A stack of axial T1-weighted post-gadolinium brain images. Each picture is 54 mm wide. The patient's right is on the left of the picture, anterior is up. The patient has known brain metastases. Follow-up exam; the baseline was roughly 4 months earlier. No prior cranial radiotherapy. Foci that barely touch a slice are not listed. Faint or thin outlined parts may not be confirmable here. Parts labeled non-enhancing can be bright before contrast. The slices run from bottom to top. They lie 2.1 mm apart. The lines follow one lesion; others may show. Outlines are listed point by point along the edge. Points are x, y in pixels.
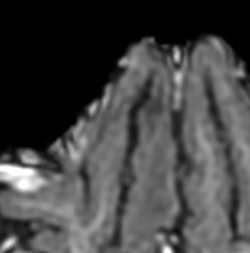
Slice 1: the lesion has no outline here.
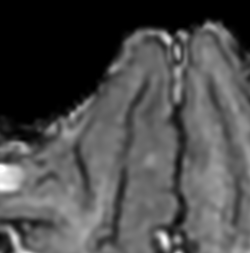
Slice 2: the lesion has no outline here.
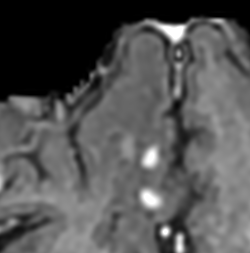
Slice 3: 18 × 8 mm in three parts, parts at outline 128,134 136,146 131,161 115,148 and outline 149,183 157,184 164,194 164,206 159,210 145,209 138,198 142,187 and outline 149,145 157,145 161,157 155,168 144,168 141,164 141,154.
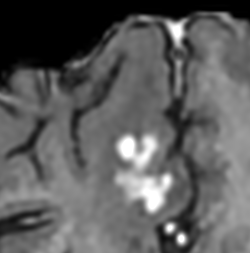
Slice 4: 18 × 13 mm, outline 125,133 138,139 148,133 156,135 158,159 149,172 154,177 164,172 174,176 164,209 156,213 149,213 126,193 122,184 116,183 118,172 131,168 119,160 115,151 116,139.
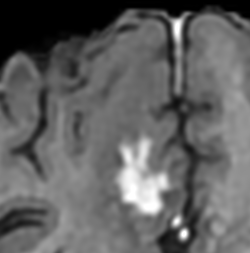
Slice 5: 18 × 12 mm, outline 143,135 150,135 157,142 148,162 149,168 165,169 174,178 174,186 165,196 164,209 157,216 142,216 132,209 119,196 115,184 116,171 122,164 120,144.
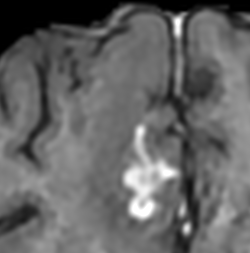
Slice 6: 21 × 13 mm, outline 137,125 148,130 145,142 149,153 153,157 163,155 181,170 179,177 158,193 157,213 145,220 129,215 126,209 131,193 122,182 125,169 135,158 132,130.
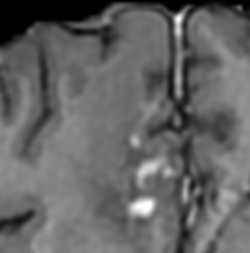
Slice 7: 18 × 12 mm in two parts, parts at outline 159,155 173,167 174,176 158,176 149,182 149,192 158,202 152,215 130,216 124,209 139,192 132,183 132,169 and outline 136,131 143,134 141,149 131,148.
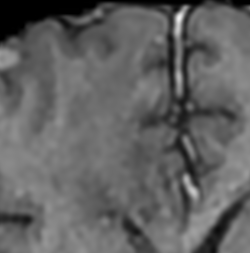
Slice 8: the lesion has no outline here.
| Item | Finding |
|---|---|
| Lesion | enhancing metastasis in the right cerebral hemisphere |
| Size | 21 × 13 mm axial, 13 mm high, 1.1 mL |